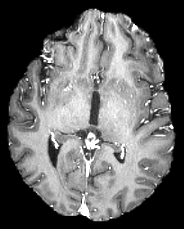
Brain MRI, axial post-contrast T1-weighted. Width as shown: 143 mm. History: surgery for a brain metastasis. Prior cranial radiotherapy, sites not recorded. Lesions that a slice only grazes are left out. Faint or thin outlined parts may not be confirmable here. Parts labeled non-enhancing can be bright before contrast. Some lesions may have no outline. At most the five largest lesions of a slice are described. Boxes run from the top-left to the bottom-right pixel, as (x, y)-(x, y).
Findings: A resection cavity of 10 × 6 mm lies in the left frontal lobe. Position: box (149, 50)-(157, 63). Enhancing tissue at the cavity margin in the left frontal lobe measures 8 × 7 mm in two parts. Location in the picture: parts at box (147, 49)-(153, 57) and box (151, 55)-(154, 58).
Impression: Enhancing tissue at the cavity margin in the left frontal lobe.